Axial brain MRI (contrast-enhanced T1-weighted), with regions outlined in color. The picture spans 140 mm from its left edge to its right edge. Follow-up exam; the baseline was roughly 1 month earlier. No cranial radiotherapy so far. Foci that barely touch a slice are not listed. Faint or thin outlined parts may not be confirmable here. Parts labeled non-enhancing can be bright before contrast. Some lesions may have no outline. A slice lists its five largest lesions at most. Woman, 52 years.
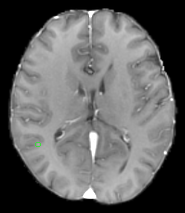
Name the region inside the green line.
A faint lesion in the right temporoparietal region measures 4 mm.